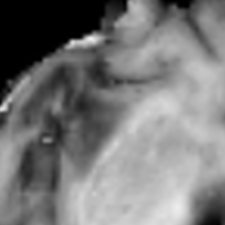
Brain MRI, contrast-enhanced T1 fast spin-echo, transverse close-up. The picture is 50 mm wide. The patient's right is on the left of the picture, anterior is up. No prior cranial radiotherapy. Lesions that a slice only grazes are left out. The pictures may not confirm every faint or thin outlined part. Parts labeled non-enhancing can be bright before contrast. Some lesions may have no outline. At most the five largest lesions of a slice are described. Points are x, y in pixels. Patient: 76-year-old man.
Postoperative cavity in the right cerebral hemisphere, 21 × 13 mm. Position: (70, 133). In the right cerebral hemisphere there is enhancement along the surgical cavity, 4 mm. Location in the picture: (56, 109).